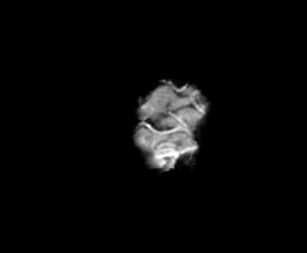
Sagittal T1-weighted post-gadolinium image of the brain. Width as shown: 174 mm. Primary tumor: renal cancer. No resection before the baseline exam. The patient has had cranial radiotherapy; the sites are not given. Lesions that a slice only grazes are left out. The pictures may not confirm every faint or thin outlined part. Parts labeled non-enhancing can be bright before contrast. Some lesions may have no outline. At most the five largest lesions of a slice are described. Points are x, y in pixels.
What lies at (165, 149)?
A thin, surface-based enhancing metastasis, 24 × 14 mm, lies over the right temporal region.
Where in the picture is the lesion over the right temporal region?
(165, 149).
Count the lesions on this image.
One: 24 × 14 mm over the right temporal region.